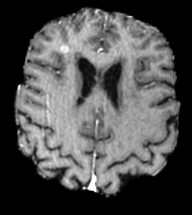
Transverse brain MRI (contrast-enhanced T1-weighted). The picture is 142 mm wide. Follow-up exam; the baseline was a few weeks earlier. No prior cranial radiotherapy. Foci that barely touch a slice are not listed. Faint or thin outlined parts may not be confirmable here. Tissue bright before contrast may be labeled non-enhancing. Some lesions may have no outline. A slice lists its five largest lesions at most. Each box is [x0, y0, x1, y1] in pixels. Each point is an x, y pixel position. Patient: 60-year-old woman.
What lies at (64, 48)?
An enhancing lesion in the right frontal lobe measures 8 × 7 mm.
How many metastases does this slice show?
One: 8 × 7 mm in the right frontal lobe.
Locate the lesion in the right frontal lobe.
Box [61, 45, 69, 54].